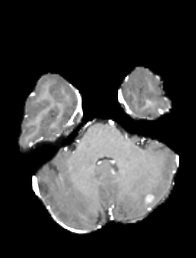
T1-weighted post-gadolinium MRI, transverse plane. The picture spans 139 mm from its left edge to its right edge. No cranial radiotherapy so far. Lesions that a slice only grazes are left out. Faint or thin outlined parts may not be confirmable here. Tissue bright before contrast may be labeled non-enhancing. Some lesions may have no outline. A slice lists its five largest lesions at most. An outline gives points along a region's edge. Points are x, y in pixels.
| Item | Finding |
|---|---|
| Lesion 1 | enhancing nodule in the left cerebellar hemisphere, 9 × 7 mm; outline (147, 194) (153, 194) (154, 196) (154, 201) (152, 204) (144, 203) (144, 197) |